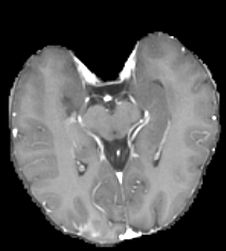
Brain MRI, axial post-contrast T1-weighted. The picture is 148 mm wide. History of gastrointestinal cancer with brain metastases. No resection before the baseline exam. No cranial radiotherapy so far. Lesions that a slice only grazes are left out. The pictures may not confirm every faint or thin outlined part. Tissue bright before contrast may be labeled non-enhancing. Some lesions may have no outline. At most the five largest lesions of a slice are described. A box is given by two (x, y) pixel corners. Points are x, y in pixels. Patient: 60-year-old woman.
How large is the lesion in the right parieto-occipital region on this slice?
About 16 × 12 mm.
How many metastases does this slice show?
One: 16 × 12 mm in the right parieto-occipital region.
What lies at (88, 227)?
A metastatic lesion in the right parieto-occipital region measures 16 × 12 mm.